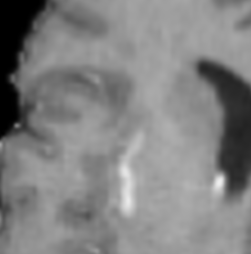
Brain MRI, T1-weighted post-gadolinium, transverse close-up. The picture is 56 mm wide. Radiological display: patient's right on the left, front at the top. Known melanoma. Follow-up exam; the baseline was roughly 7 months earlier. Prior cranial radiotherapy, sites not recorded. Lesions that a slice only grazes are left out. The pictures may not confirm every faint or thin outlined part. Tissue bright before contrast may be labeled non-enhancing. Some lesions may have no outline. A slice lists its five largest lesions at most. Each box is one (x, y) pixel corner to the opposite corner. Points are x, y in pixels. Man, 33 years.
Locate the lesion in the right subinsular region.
Box (117, 127) to (143, 218).
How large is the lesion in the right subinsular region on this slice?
About 21 × 7 mm.